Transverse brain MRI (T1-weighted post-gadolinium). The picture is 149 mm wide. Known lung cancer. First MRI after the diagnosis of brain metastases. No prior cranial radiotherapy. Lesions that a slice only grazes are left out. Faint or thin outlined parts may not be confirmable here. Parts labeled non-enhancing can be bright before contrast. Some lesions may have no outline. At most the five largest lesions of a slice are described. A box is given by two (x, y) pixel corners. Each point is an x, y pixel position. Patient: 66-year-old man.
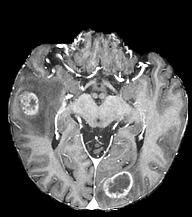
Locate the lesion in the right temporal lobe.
Box (20, 92)-(40, 116).
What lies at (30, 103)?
There is a ring-enhancing metastasis in the right temporal lobe, measuring 21 × 16 mm. It has a non-enhancing center.
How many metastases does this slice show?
Two: 21 × 16 mm in the right temporal lobe and 26 × 21 mm in the left parieto-occipital region.